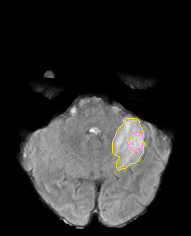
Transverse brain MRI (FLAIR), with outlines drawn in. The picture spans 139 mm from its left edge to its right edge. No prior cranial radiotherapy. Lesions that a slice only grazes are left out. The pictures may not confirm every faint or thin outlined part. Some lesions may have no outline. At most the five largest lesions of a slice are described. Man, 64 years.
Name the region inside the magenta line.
A lesion, 13 × 11 mm, lies in the left cerebellar hemisphere.
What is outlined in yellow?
Edema, covering 4.9 cm² of this slice.